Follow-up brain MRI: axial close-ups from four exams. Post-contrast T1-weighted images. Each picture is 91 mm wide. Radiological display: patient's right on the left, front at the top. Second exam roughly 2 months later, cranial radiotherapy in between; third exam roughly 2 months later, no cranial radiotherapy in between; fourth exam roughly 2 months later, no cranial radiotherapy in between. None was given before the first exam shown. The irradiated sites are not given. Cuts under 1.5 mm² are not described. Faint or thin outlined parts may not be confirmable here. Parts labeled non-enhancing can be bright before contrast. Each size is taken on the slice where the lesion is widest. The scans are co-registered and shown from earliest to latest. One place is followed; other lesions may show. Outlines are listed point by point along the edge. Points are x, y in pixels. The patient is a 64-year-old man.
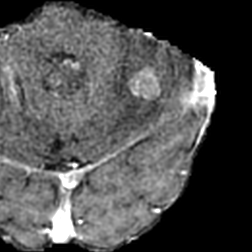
First exam: 13 × 11 mm, 0.92 mL, outline 146,64 157,71 162,85 162,93 154,100 133,96 126,84.
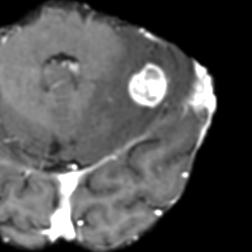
Second exam: 17 × 14 mm, 1.6 mL, outline 148,61 161,65 168,75 168,94 152,107 137,104 129,95 131,76.
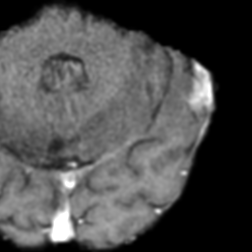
Third exam: no lesion outlined at this place.
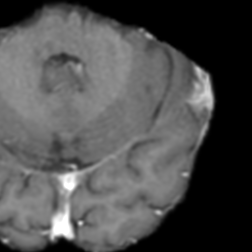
Fourth exam: no lesion outlined at this place.
{"lesion": "lesion in the left posterior fossa", "second exam": "has grown from 13 to 17 mm", "third exam": "has no outline now; it measured 17 mm", "fourth exam": "still has no outline"}